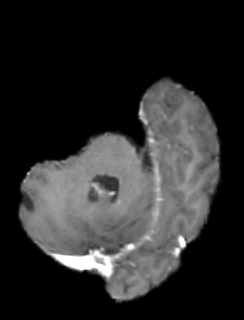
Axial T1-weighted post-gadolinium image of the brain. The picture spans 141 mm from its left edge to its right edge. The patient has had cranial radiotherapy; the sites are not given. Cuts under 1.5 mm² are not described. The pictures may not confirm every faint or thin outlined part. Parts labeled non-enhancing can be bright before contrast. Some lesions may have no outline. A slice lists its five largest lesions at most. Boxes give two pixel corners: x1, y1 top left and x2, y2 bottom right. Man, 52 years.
{"cavity": "in the right cerebellar hemisphere, 16 × 7 mm; box x1=22 y1=193 x2=36 y2=218"}